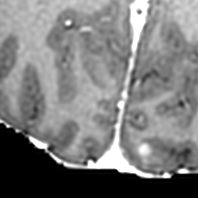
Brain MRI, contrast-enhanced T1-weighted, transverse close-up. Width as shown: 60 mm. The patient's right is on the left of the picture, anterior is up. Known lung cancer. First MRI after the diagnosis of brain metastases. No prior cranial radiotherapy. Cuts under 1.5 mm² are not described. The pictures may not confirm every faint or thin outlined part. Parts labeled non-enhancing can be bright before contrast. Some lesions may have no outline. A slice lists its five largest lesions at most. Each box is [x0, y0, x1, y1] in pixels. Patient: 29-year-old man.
In the paramedian occipital region there is an enhancing metastasis, 5 × 4 mm. Position: box [137, 141, 151, 157].